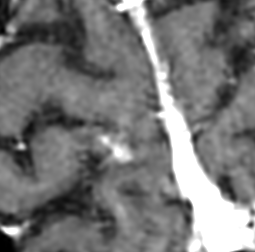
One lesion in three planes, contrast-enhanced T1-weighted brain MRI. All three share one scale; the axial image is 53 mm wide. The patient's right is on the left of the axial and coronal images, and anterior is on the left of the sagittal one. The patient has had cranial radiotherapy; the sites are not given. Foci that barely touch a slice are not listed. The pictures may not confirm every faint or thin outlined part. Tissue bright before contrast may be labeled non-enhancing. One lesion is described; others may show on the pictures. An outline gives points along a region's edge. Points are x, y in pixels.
Axial: 9 × 5 mm, outline 104,133 121,136 132,146 133,158 127,165 120,166 110,159 109,152 97,138.
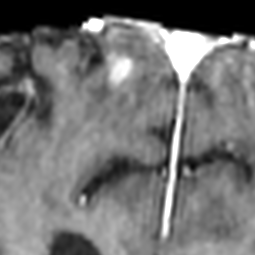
Coronal: 11 × 7 mm, outline 112,52 127,52 133,57 135,76 117,98 108,100 104,98 109,90 107,56.
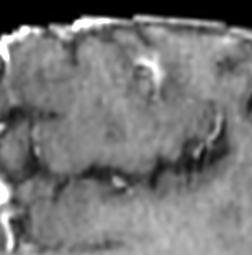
Sagittal: 10 × 6 mm, outline 142,52 159,53 160,66 167,73 158,99 151,99 154,92 151,87 141,89 148,76 133,59.
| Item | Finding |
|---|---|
| Lesion | metastasis in the right frontoparietal region |
| Size | 9 × 5 mm axial, 10 mm high, 0.16 mL |